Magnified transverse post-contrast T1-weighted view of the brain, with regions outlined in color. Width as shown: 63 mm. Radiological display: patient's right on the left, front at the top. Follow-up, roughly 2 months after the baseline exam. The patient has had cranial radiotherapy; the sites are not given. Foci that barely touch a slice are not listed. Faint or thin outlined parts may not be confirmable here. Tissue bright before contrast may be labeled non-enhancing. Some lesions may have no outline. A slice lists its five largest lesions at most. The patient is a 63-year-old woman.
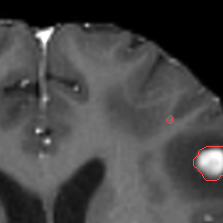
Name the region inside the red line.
A faint lesion in the left frontal lobe measures 2 mm. In the left frontal lobe there is an enhancing metastasis, 10 × 9 mm in the part shown.